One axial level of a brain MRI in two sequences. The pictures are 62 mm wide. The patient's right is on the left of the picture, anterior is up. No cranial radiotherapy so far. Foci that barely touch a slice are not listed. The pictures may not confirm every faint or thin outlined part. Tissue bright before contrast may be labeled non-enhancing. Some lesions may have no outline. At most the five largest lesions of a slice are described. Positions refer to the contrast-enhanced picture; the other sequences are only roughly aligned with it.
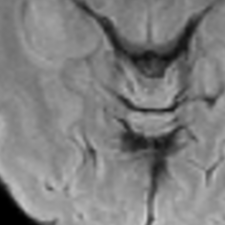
FLAIR image.
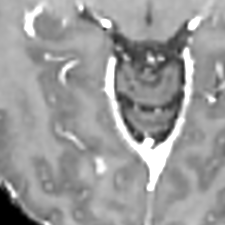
Post-contrast T1-weighted image.
- Near the tentorium on the right there is an enhancing lesion, 6 × 4 mm.